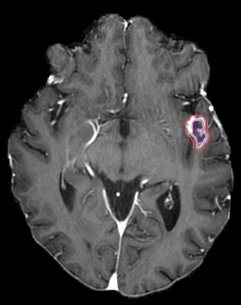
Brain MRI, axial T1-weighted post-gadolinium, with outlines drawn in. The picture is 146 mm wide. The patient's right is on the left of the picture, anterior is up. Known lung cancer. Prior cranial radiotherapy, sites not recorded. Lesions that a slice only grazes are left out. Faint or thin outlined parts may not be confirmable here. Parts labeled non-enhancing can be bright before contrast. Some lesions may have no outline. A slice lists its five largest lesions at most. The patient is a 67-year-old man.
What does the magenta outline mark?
The non-enhancing core, 14 × 8 mm.
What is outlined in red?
Enhancement along the surgical cavity in the left temporo-insular region measures 21 × 14 mm. A rim of enhancement surrounds a non-enhancing core.